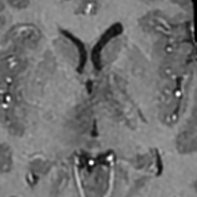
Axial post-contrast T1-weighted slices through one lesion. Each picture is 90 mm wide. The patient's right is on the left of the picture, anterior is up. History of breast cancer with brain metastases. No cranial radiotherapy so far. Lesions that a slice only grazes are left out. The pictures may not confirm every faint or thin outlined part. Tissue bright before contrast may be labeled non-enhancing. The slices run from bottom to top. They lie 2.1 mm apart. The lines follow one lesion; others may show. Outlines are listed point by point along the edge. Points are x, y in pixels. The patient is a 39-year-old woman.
Slice 1: the lesion has no outline here.
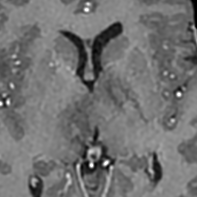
Slice 2: 6 × 5 mm, faint, outline (72, 123) (80, 128) (79, 135) (72, 135).
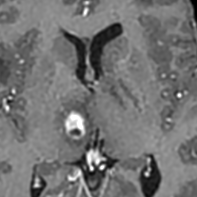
Slice 3: 14 × 11 mm, outline (73, 110) (84, 116) (87, 125) (87, 135) (79, 141) (68, 138) (64, 130) (66, 115).
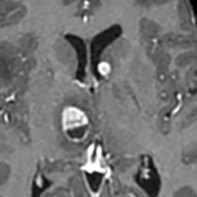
Slice 4: 18 × 13 mm, with a non-enhancing core, outline (67, 106) (79, 107) (91, 124) (91, 133) (82, 143) (71, 143) (64, 134) (61, 112).
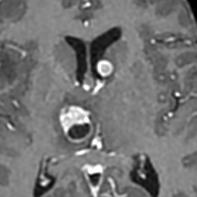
Slice 5: 19 × 15 mm, with a non-enhancing core, outline (67, 106) (80, 106) (89, 112) (94, 132) (85, 143) (71, 143) (64, 136) (59, 112).
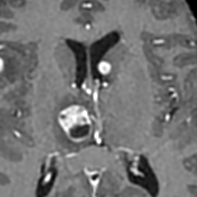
Slice 6: 18 × 16 mm, with a non-enhancing core, outline (72, 104) (85, 107) (92, 117) (93, 131) (82, 144) (68, 139) (58, 122) (59, 113).
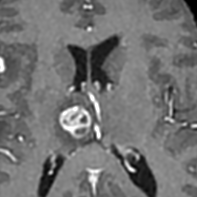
Slice 7: 16 × 14 mm, outline (72, 105) (85, 106) (93, 117) (88, 136) (79, 141) (58, 124) (59, 113).
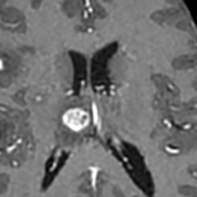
Slice 8: 14 × 13 mm, outline (71, 107) (82, 107) (91, 115) (89, 127) (81, 135) (73, 134) (61, 122) (61, 115).
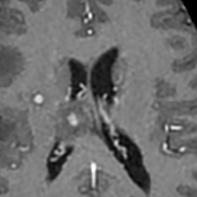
Slice 9: 8 × 7 mm, outline (70, 112) (75, 112) (83, 117) (83, 122) (77, 127) (72, 127) (67, 122) (67, 116).
{"lesion": "metastatic lesion in the right cerebral hemisphere", "size": "19 × 15 mm axial, 15 mm high, 2.2 mL", "non-enhancing core": "18%"}